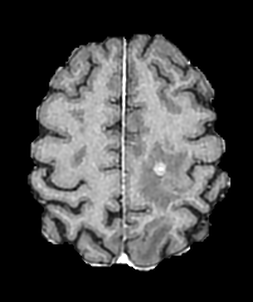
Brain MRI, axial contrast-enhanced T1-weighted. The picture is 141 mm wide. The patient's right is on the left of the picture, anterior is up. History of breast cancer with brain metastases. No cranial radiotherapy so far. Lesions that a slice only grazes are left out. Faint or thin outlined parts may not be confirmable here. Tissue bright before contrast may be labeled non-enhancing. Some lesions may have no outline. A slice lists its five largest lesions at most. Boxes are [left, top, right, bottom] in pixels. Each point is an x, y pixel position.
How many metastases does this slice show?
One: 9 × 8 mm in the left frontoparietal region.
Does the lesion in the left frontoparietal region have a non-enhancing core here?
No non-enhancing core is outlined in it.
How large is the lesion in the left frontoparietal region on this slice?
About 9 × 8 mm.